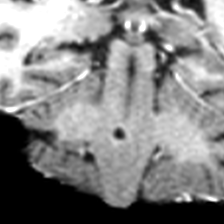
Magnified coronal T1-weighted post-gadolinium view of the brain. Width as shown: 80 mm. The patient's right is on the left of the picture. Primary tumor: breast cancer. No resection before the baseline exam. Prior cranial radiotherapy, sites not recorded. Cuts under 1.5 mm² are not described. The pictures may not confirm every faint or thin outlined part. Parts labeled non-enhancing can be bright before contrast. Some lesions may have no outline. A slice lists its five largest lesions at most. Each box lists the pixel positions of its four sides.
A metastatic lesion in the brainstem measures 10 × 7 mm. In the picture: box left=106, top=127, right=132, bottom=146.